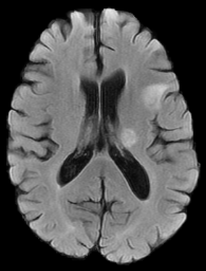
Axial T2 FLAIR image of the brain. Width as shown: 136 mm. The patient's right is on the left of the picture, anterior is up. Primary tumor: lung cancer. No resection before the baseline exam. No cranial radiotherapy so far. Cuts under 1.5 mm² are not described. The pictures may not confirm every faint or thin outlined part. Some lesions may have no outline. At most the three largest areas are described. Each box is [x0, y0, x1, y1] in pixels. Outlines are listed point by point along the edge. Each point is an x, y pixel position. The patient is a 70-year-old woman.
Edema of 20 × 17 mm surrounds an 11 × 8 mm lesion in the left frontal lobe. Extent of the bright signal: box [142, 83, 168, 109]. Bright signal of 8 × 3 mm, in keeping with edema, borders a 12 × 11 mm lesion in the left deep gray matter. Extent of the bright signal: outline 136,138 136,144 129,148 129,146 134,142.